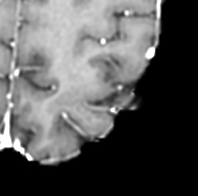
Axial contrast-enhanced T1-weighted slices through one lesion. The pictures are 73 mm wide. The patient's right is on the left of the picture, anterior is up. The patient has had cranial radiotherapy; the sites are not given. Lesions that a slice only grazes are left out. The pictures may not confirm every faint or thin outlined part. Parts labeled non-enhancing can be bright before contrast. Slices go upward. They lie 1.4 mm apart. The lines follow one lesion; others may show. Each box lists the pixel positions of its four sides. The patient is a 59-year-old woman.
Slice 1: the lesion has no outline here.
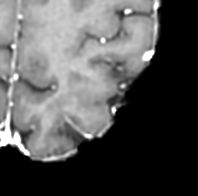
Slice 2: 7 × 6 mm, faint, box left=62, top=97, right=78, bottom=114.
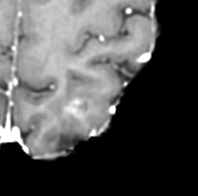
Slice 3: 10 × 8 mm, box left=62, top=96, right=89, bottom=119.
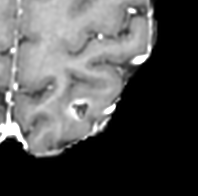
Slice 4: 11 × 9 mm, with a non-enhancing core, box left=64, top=98, right=93, bottom=123.
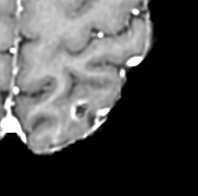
Slice 5: 11 × 8 mm, with a non-enhancing core, box left=68, top=98, right=91, bottom=123.
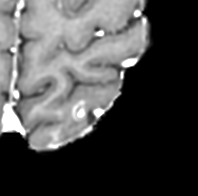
Slice 6: 9 × 7 mm, box left=70, top=100, right=89, bottom=121.
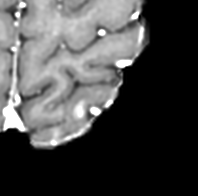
Slice 7: 8 × 5 mm, box left=72, top=100, right=85, bottom=119.
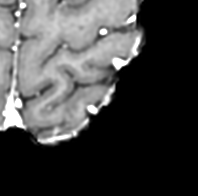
Slice 8: 5 × 3 mm, faint, box left=76, top=100, right=83, bottom=114.
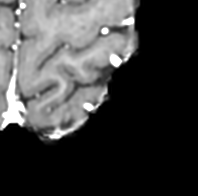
Slice 9: the lesion has no outline here.
{"lesion": "enhancing metastasis in the left parietal lobe", "size": "11 × 9 mm axial, 10 mm high, 0.40 mL", "non-enhancing core": "10%"}